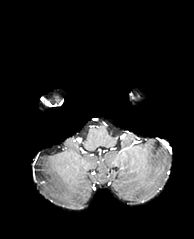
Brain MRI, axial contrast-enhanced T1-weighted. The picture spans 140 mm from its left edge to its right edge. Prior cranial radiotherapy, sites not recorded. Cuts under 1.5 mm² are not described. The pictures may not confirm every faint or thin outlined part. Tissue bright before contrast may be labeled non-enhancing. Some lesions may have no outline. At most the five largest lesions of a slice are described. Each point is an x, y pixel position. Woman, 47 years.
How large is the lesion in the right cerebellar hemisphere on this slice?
About 3 mm.
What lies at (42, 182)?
An enhancing lesion, 3 mm, lies in the right cerebellar hemisphere.
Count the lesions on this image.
One: 3 mm in the right cerebellar hemisphere.